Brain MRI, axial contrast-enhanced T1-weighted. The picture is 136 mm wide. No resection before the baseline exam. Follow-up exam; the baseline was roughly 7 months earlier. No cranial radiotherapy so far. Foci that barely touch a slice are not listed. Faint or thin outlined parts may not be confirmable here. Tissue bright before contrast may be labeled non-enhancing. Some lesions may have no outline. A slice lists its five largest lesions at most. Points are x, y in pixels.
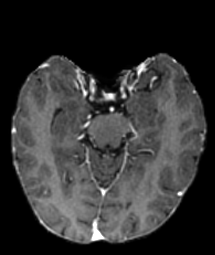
There is a thin, surface-based enhancing metastasis near the midline, measuring 11 × 10 mm. In the picture: (107, 97).